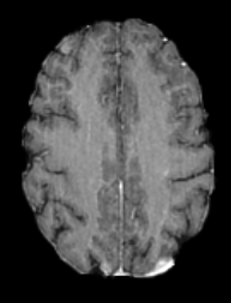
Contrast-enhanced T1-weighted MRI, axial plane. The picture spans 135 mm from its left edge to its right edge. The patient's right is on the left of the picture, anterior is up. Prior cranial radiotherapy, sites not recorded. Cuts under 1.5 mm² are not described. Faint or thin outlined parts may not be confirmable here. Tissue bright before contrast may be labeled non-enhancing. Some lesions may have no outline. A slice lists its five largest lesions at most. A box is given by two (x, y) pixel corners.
Findings: In the right frontal lobe there is an enhancing lesion, 10 × 6 mm. Location in the picture: box (61, 37)-(73, 53). In the right frontoparietal region there is a lesion, 3 mm. Its enhancement is faint at this level. Position: box (89, 180)-(92, 185). There is an enhancing lesion in the right parieto-occipital region, measuring 7 × 6 mm. In the picture: box (101, 263)-(112, 274). A plaque-like enhancing deposit, 19 × 9 mm, lies over the left parieto-occipital region. Location in the picture: box (145, 257)-(174, 276). There is a lesion in the left frontoparietal region, measuring 5 × 3 mm. It is faint on this slice. Location in the picture: box (163, 168)-(169, 176).
Impression: Multiple brain metastases.